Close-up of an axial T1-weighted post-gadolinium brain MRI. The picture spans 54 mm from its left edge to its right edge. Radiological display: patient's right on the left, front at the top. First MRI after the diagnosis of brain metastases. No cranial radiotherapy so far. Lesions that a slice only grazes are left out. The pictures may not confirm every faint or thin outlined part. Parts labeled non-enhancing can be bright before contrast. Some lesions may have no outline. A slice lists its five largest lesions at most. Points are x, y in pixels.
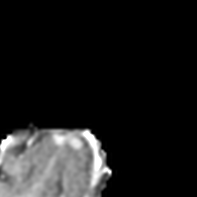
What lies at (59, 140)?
An enhancing metastasis, 8 × 4 mm in two parts, lies in the right temporal lobe.